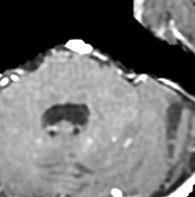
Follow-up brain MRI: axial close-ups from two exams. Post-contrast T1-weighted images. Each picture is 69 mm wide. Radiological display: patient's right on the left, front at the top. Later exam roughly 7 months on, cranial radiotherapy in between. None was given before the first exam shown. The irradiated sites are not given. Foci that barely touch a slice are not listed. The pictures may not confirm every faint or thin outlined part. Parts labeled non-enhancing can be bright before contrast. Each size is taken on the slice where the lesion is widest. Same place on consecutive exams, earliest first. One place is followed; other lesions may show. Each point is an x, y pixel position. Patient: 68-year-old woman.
First exam: 5 mm, 0.02 mL, (128, 141).
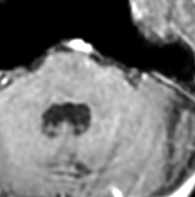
Second exam: no lesion outlined at this place.
Target: a lesion in the left cerebellar hemisphere. On the second exam, it has no outline now; it measured 5 mm.